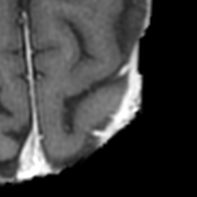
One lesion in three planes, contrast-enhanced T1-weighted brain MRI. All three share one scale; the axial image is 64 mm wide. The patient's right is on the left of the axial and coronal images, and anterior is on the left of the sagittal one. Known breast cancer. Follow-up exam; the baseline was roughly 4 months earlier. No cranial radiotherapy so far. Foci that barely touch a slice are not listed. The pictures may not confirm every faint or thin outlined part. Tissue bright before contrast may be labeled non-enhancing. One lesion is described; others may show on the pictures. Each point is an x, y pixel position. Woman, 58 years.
Axial: 34 mm long and up to 6 mm thick, (132, 100).
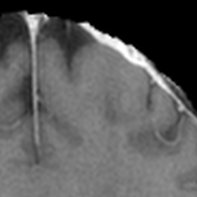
Coronal: 35 mm long and up to 5 mm thick, (129, 52).
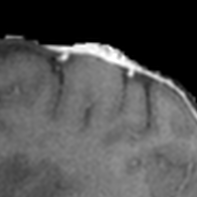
Sagittal: 30 mm long and up to 5 mm thick, (109, 54).
{"lesion": "plaque-like enhancing deposit over the left frontoparietal region", "size": "34 mm in the axial plane and 21 mm in height, 1.9 mL"}